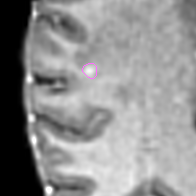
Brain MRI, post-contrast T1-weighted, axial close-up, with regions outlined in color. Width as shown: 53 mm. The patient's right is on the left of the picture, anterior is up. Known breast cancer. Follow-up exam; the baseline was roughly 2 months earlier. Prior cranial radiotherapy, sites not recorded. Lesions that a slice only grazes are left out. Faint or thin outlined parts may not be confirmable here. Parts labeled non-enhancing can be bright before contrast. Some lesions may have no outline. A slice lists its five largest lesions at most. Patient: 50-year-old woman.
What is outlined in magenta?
An enhancing metastasis in the right frontoparietal region measures 4 mm.